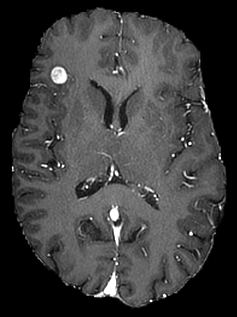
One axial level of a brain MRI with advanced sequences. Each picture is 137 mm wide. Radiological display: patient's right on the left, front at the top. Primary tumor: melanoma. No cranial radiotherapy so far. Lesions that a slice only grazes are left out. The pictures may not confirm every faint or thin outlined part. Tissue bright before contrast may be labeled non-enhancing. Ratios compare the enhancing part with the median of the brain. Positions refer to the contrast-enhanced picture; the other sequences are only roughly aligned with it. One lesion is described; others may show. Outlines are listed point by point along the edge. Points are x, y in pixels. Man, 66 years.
Contrast-enhanced T1-weighted image.
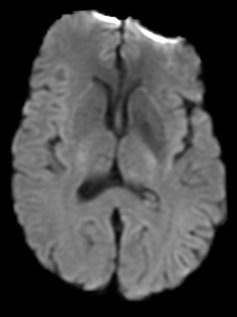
Diffusion-weighted image.
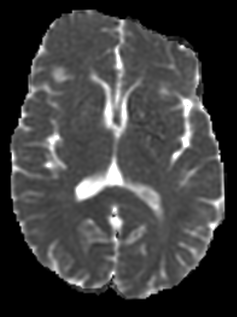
ADC map.
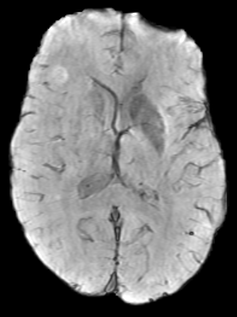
Susceptibility-weighted image.
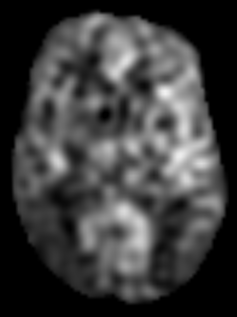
Arterial spin labeling perfusion image.
An enhancing lesion in the right frontal lobe measures 12 × 11 mm. In the picture: outline 57,65 62,66 69,74 69,79 65,83 53,83 51,81 51,69. The ADC of the enhancing part is about 1.7 times that of brain. There is no marked susceptibility signal loss in it. The ASL signal of the enhancing part is about 0.9 times that of brain.